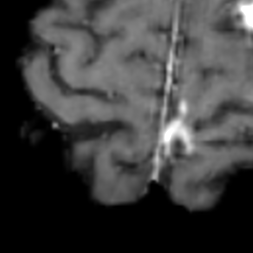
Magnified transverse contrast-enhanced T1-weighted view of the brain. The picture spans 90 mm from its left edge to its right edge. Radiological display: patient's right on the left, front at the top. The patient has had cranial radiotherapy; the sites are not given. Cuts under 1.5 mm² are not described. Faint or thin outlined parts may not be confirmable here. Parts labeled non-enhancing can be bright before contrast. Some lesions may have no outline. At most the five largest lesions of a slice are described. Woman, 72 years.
Findings: In the left frontoparietal region there is a metastasis, 25 × 14 mm. A non-enhancing core lies within it. An enhancing metastasis in the left frontal lobe measures 12 × 7 mm in the part shown.
Impression: Multiple brain metastases.